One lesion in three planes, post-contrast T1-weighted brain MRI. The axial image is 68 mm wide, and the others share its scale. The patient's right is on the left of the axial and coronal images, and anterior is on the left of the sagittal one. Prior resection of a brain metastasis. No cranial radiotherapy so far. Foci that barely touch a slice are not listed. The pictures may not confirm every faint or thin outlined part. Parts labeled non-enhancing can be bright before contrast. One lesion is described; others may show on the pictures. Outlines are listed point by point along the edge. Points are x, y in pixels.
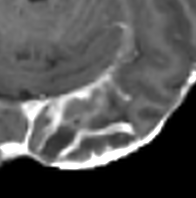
Axial: 27 mm long and up to 7 mm thick, outline 89,88 92,92 90,92 88,96 84,97 82,100 71,102 66,109 66,114 68,116 90,114 86,123 87,128 77,128 82,125 82,122 77,116 74,118 73,129 62,127 58,123 56,123 52,129 52,134 42,142 40,147 42,129 45,128 50,121 47,116 48,101 52,100 55,96 63,94 87,92.
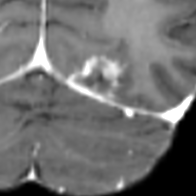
Coronal: 20 mm long and up to 6 mm thick, outline 95,54 106,54 109,58 116,58 121,66 121,74 117,78 119,84 113,86 110,80 102,77 102,69 99,64 93,69 92,76 79,76 75,79 79,84 68,84 66,77 78,72.
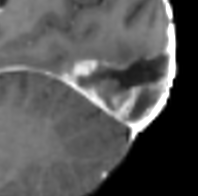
Sagittal: 28 × 13 mm in three parts, parts at outline 91,59 96,60 94,70 88,76 77,77 76,86 62,79 61,71 72,70 75,63 and outline 97,100 107,103 107,107 110,110 117,110 118,109 115,104 121,104 125,106 127,111 122,115 122,116 126,120 118,121 111,115 108,115 102,109 100,103 and outline 114,96 120,96 122,98 126,98 126,100 119,100 116,101 113,104 112,98.
The images show enhancement along the surgical cavity near the tentorium on the left. It extends over 27 mm in the axial plane and 24 mm in height; volume 1.6 mL.